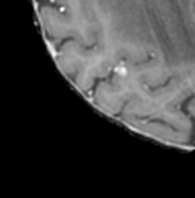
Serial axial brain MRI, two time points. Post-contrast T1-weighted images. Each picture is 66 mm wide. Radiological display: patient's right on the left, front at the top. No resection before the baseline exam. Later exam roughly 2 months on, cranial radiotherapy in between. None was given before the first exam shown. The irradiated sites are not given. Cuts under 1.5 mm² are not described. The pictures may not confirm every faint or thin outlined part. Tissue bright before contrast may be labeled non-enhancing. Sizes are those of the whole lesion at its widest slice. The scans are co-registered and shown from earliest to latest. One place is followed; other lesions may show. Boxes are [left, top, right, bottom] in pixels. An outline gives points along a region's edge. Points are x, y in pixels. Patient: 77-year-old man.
First exam: 6 × 5 mm, 0.07 mL, outline 115,64 128,66 125,79 112,72.
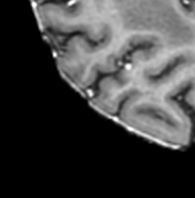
Second exam: 3 mm, 0.01 mL, box [125, 63, 131, 71].
Findings: Target: a lesion in the right parietal lobe. On the second exam, it is smaller: 3 mm, previously 6 mm.
Impression: Smaller lesion in the right parietal lobe.